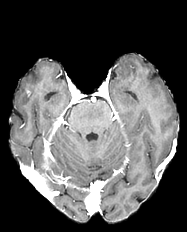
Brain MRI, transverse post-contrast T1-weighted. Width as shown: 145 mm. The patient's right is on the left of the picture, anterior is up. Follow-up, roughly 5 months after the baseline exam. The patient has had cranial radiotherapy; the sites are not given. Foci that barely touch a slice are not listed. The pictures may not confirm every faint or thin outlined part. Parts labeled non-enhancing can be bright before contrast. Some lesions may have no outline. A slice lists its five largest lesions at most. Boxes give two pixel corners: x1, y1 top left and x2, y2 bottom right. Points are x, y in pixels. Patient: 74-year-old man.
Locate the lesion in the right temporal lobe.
Box x1=25 y1=90 x2=30 y2=94.
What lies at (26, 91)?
A metastasis in the right temporal lobe measures 4 mm.
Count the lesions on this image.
One: 4 mm in the right temporal lobe.